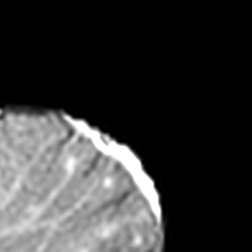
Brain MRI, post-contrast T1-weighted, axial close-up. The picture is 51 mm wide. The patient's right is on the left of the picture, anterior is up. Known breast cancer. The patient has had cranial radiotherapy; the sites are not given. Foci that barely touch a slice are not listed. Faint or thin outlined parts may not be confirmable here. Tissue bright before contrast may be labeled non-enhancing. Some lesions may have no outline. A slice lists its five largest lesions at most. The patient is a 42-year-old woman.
{"lesion 1": "metastasis in the left cerebellar hemisphere, 3 mm", "lesion 2": "enhancing metastasis in the left cerebellar hemisphere, 2 mm in the part shown", "lesion 3": "metastasis in the left cerebellar hemisphere, 2 mm"}